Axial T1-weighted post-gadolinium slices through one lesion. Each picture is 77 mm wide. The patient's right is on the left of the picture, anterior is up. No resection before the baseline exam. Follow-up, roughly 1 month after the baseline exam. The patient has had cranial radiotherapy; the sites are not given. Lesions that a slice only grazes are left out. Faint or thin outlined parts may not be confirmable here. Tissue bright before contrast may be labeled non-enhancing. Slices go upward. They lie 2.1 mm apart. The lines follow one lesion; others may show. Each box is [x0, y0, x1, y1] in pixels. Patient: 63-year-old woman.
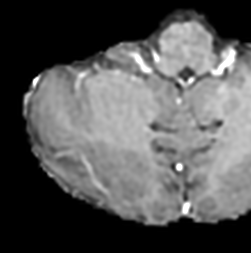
Slice 1: the lesion has no outline here.
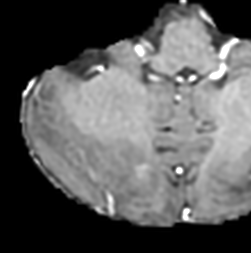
Slice 2: 5 mm, faint, box [134, 163, 149, 177].
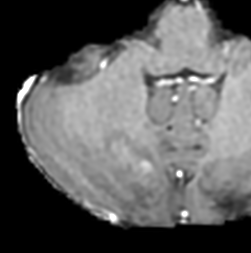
Slice 3: 15 × 5 mm in two parts, faint, parts at box [111, 144, 134, 163] and box [138, 159, 152, 173].
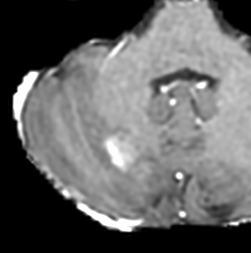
Slice 4: 16 × 10 mm in three parts, parts at box [104, 136, 138, 173] and box [136, 175, 142, 179] and box [141, 163, 150, 173].
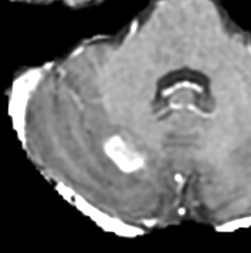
Slice 5: 16 × 9 mm, box [102, 134, 145, 173].
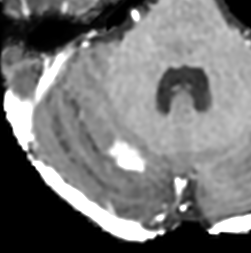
Slice 6: 14 × 8 mm, box [106, 138, 148, 173].
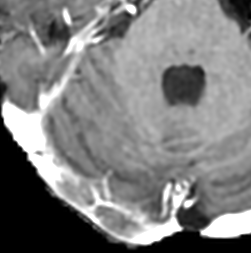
Slice 7: 9 × 6 mm in two parts, faint, parts at box [122, 145, 129, 152] and box [122, 159, 145, 170].
The images show a metastatic lesion in the right cerebellar hemisphere. It measures 16 × 10 mm in the axial plane and 12 mm in total height, with a volume of 0.69 mL.